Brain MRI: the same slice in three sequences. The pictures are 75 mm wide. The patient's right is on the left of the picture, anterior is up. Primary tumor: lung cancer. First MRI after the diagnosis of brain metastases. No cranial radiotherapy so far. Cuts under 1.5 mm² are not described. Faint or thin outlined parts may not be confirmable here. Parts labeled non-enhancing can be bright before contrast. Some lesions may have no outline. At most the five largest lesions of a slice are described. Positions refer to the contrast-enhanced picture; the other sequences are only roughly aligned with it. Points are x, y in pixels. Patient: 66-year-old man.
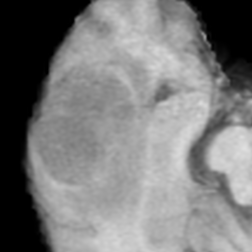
Pre-contrast T1-weighted image.
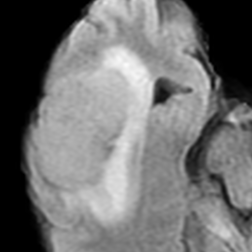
FLAIR image.
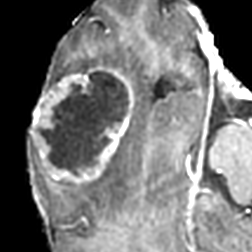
T1-weighted post-gadolinium image.
{"lesion 1": "ring-enhancing lesion in the right temporal lobe, 39 × 27 mm, rim-enhancing, edema 53 × 23 mm beside it; (82, 119)", "lesion 2": "enhancing metastasis near the tentorium on the right, 3 mm, edema 10 × 6 mm; (207, 203)"}